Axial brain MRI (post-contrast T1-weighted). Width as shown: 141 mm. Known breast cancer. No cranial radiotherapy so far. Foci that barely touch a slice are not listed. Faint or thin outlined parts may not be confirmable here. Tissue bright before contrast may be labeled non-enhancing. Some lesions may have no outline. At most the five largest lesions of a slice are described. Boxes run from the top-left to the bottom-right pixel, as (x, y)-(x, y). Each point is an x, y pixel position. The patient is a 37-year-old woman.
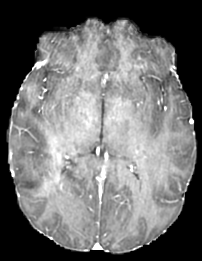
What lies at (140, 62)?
An enhancing lesion, 10 × 9 mm, lies in the left frontal lobe. It is partly non-enhancing.
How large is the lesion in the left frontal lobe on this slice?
About 10 × 9 mm.